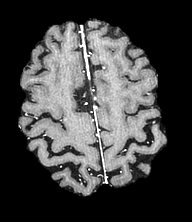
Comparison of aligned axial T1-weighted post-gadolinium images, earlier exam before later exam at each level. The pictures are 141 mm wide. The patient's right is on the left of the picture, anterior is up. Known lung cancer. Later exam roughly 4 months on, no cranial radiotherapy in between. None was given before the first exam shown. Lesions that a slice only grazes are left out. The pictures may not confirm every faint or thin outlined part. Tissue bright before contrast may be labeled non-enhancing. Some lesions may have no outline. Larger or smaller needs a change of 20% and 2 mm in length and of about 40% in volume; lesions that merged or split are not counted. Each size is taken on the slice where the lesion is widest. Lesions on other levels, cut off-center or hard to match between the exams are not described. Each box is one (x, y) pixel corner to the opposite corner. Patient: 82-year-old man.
Level 1, earlier: lesion in the right frontal lobe, 3 mm, box (64, 118) to (67, 121).
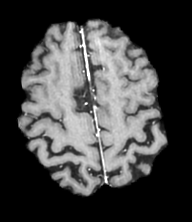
Level 1, later: the lesion in the right frontal lobe measures 3 mm, previously 3 mm (volume 0.01 to 0.008 mL), box (64, 118) to (67, 121).
Outlined metastases on the whole exam: one earlier, one now. Their total volume went from 0.01 to 0.008 mL.